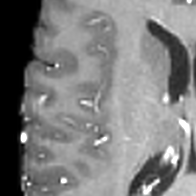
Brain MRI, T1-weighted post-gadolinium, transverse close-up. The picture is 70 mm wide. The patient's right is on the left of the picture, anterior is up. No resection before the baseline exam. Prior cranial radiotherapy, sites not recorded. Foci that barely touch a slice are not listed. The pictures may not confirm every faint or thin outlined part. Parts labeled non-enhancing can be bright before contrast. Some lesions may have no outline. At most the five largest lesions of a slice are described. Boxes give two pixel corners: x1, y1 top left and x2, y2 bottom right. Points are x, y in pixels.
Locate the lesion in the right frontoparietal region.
Box x1=39 y1=98 x2=45 y2=104.
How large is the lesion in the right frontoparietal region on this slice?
About 2 mm.
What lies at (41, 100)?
In the right frontoparietal region there is an enhancing lesion, 2 mm.